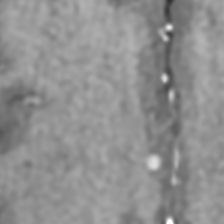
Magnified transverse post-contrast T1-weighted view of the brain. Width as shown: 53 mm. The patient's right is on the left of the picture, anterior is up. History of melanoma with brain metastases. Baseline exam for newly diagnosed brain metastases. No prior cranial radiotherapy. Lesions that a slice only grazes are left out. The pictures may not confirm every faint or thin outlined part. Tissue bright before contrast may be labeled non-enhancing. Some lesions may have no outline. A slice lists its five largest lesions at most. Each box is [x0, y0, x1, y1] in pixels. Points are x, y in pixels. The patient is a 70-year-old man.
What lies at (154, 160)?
An enhancing metastasis near the midline measures 5 mm.
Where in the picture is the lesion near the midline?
Box [148, 154, 160, 172].
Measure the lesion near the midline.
About 5 mm.